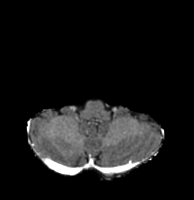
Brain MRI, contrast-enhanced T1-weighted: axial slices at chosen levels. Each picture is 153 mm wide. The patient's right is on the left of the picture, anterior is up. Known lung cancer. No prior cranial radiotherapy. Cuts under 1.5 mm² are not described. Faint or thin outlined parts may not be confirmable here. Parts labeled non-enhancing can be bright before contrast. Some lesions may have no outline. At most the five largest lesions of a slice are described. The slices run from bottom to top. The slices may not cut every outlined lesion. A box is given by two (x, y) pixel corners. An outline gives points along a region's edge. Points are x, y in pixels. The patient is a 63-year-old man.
Slice 1: No lesion marked on this slice.
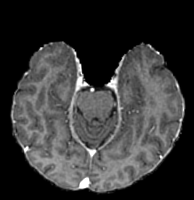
Slice 2: No metastasis recorded here.
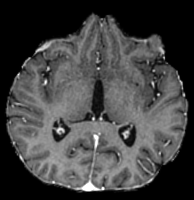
Slice 3: No metastasis is outlined at this level.
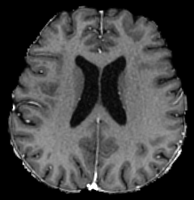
Slice 4: No lesion marked on this slice.
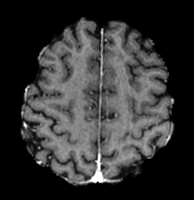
Slice 5: No metastasis is outlined at this level.
- No enhancing metastasis is recorded on this study.